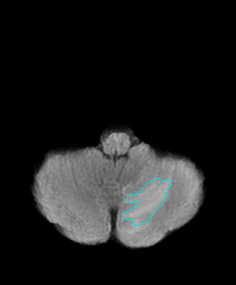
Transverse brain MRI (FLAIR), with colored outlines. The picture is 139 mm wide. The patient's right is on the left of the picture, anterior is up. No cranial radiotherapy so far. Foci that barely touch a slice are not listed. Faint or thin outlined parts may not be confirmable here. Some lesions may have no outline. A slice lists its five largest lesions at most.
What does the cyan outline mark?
FLAIR-bright signal (edema), covering 3.8 cm² of this slice.